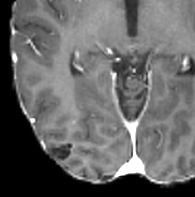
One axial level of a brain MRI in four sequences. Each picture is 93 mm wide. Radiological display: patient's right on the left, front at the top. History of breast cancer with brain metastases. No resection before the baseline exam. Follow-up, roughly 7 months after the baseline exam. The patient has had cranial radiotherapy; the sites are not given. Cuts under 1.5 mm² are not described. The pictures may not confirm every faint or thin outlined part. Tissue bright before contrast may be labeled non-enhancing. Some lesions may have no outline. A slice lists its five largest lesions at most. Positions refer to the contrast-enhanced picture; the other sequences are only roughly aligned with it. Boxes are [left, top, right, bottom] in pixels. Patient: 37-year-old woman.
T1-weighted post-gadolinium image.
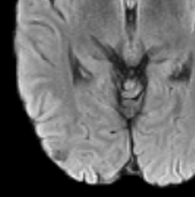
FLAIR image.
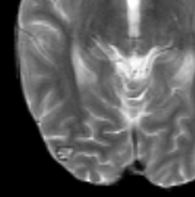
T2-weighted image.
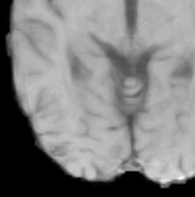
Unenhanced T1-weighted image.
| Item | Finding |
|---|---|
| Cavity | in the right occipital lobe, 13 × 8 mm; box [48, 143, 73, 161] |